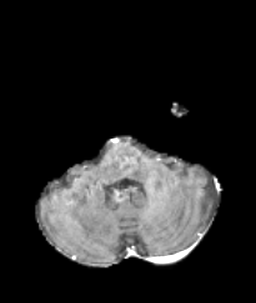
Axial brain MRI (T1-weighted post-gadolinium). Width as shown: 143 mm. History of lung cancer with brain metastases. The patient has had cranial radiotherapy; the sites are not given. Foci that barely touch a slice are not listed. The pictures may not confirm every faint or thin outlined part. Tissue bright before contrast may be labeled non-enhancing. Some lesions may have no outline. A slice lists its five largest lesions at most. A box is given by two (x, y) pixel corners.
{"lesion 1": "metastasis in the cerebellum near the midline, 6 × 6 mm, non-enhancing center; box (114, 191)-(123, 201)"}